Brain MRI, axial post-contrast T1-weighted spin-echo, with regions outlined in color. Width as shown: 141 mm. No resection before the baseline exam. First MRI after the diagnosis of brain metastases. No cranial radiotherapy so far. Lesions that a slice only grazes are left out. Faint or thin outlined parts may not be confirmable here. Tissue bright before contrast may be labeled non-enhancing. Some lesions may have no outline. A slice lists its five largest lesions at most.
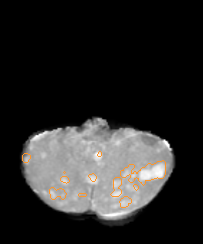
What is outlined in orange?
A poorly enhancing lesion in the right cerebellar hemisphere measures 6 × 6 mm. A poorly enhancing lesion, 12 × 9 mm, lies in the right cerebellar hemisphere. There is a faint lesion in the right cerebellar hemisphere, measuring 6 × 4 mm. A poorly enhancing lesion in the left cerebellar hemisphere measures 21 × 12 mm in two parts. An enhancing metastasis in the left cerebellar hemisphere measures 32 × 18 mm in two parts.